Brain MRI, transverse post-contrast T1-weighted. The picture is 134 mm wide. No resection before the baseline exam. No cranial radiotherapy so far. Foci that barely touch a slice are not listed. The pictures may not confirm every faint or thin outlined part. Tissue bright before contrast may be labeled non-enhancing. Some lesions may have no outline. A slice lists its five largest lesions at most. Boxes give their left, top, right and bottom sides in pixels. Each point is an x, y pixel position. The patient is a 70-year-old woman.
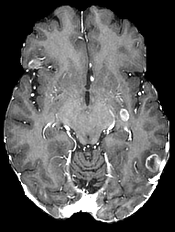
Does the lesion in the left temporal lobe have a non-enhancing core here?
Yes, a non-enhancing core is outlined in it.
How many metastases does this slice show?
Three: 10 × 9 mm in the right frontal lobe, 11 × 8 mm in the left cerebral hemisphere and 15 × 13 mm in the left temporal lobe.
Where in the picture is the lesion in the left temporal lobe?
Box left=145, top=153, right=162, bottom=172.